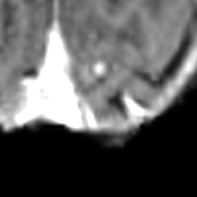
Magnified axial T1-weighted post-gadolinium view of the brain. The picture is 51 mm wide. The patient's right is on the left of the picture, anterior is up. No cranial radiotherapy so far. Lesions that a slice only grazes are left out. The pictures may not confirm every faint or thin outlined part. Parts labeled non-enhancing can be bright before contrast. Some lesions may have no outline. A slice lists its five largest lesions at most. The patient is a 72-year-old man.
{"lesion 1": "metastasis in the left frontoparietal region, 5 mm"}